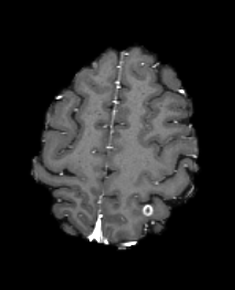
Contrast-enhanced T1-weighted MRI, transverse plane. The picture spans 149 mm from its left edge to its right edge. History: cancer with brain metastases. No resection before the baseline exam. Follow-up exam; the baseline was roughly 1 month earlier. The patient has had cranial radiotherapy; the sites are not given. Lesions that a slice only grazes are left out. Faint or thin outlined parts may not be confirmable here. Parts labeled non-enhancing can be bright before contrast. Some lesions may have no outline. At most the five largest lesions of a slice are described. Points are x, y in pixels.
{"lesion 1": "metastasis in the left parietal lobe, 8 × 8 mm, non-enhancing center; (147, 210)"}